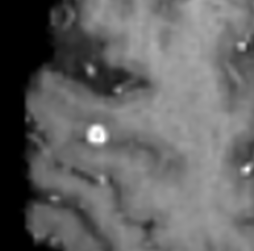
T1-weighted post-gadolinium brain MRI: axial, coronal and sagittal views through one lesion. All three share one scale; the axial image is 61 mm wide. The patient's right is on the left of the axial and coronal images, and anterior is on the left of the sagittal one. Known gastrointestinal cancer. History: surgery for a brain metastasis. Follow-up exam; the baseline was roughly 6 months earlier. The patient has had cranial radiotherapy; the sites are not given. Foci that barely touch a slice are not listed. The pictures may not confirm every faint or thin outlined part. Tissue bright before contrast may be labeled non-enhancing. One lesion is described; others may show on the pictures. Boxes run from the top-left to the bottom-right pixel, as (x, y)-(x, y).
Axial: 6 × 5 mm, box (89, 121)-(110, 148).
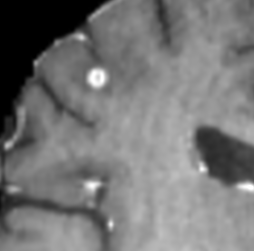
Coronal: 6 × 6 mm, box (89, 69)-(110, 89).
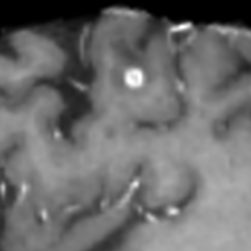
Sagittal: 7 × 6 mm, box (121, 69)-(148, 89).
There is a metastasis in the right frontal lobe. Overall size: 6 × 5 mm axially, 5 mm craniocaudally; volume 0.09 mL.